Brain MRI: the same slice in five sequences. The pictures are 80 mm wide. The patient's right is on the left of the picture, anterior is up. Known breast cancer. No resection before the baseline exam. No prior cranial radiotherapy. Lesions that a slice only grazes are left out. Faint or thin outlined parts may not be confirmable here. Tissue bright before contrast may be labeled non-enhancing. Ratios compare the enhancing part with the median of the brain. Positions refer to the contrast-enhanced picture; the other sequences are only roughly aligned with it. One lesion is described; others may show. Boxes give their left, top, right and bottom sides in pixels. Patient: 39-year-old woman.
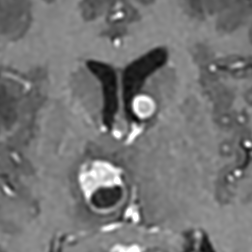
Post-contrast T1-weighted image.
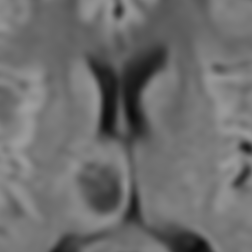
Diffusion-weighted image.
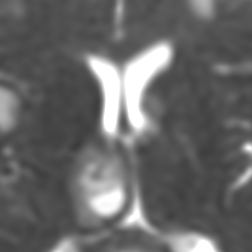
ADC map.
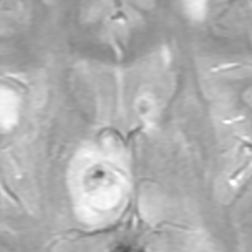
Susceptibility-weighted image.
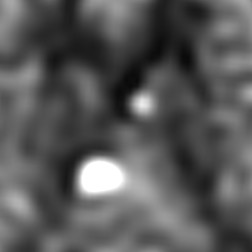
Arterial spin labeling perfusion image.
An enhancing metastasis in the right cerebral hemisphere measures 19 × 15 mm. A non-enhancing core lies within it. In the picture: box left=79, top=160, right=127, bottom=213. The ADC of the enhancing part is about 1.9 times that of brain. There is no marked susceptibility signal loss in it. The ASL signal of the enhancing part is about 3.2 times that of brain.